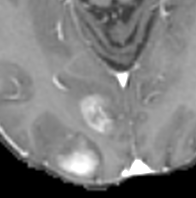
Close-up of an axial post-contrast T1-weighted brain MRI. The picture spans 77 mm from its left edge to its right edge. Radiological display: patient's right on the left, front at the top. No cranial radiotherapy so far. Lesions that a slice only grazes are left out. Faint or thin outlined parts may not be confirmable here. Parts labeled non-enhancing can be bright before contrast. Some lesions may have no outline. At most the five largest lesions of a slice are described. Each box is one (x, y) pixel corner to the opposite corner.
Findings: A metastatic lesion, 18 × 16 mm, lies in the right parieto-occipital region. It has a part labeled non-enhancing. In the picture: box (55, 137) to (99, 178). In the right parieto-occipital region there is a lesion, 18 × 13 mm. It has a part labeled non-enhancing. Location in the picture: box (78, 94) to (112, 137).
Impression: Multiple brain metastases.